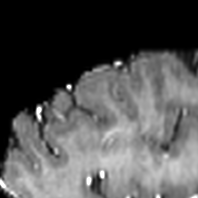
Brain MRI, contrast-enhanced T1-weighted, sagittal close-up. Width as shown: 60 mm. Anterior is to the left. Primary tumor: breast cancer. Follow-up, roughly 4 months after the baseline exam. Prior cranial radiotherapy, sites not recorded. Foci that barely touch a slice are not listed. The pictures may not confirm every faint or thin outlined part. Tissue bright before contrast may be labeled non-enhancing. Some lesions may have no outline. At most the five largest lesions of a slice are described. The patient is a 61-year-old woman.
{"lesion 1": "metastatic lesion in the left frontal region, 2 mm"}